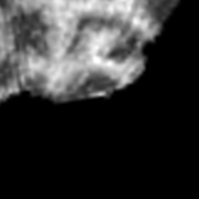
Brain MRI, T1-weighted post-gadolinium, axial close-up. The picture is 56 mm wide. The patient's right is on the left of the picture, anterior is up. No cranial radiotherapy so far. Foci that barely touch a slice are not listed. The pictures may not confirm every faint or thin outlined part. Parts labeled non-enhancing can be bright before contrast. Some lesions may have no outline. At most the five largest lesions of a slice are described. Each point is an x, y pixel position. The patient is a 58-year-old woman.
{"lesion 1": "enhancing metastasis in the left parietal lobe, 2 mm; (109, 63)"}